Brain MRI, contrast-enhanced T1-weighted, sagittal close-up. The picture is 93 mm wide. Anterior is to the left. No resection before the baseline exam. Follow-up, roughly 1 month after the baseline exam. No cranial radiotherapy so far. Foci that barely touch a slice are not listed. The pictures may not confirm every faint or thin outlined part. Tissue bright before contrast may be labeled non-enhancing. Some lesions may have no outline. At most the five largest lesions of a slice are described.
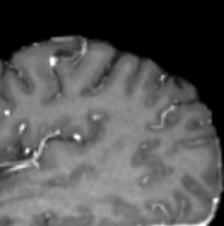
- A metastasis in the right frontal lobe measures 3 mm.
- An enhancing metastasis in the right frontal lobe measures 9 × 4 mm. It enhances as a rim around a non-enhancing center.